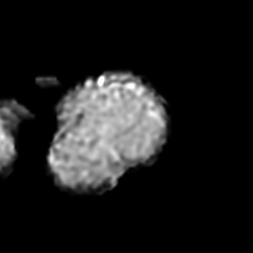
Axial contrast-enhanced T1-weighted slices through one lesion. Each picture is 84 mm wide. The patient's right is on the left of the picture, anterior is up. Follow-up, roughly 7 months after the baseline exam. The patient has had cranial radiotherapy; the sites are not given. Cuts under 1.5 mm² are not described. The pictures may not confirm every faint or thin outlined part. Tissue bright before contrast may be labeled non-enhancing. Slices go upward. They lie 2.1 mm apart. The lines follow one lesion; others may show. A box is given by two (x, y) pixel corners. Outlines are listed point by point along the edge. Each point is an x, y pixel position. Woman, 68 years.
Slice 1: the lesion has no outline here.
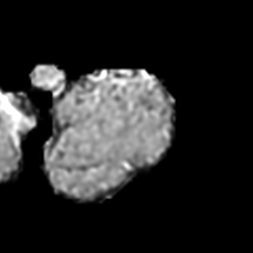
Slice 2: 2 mm, box (129, 103)-(133, 110).
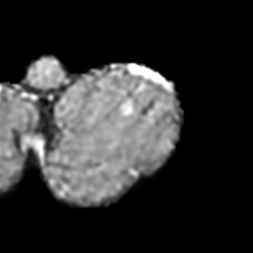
Slice 3: 7 × 5 mm, outline (129, 99) (133, 100) (133, 113) (130, 117) (123, 118) (120, 109) (122, 102).
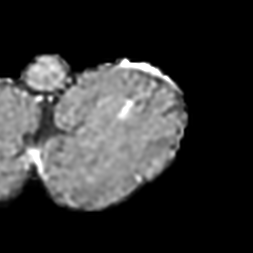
Slice 4: 8 × 4 mm, outline (125, 99) (133, 100) (133, 111) (128, 119) (119, 120) (118, 112).
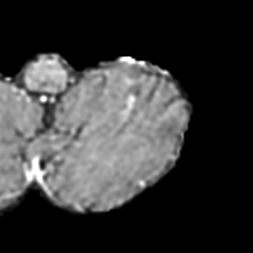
Slice 5: 9 × 3 mm, outline (129, 95) (133, 95) (135, 97) (135, 101) (133, 103) (133, 109) (130, 112) (129, 114) (129, 117) (126, 120) (123, 120) (122, 119) (122, 115) (121, 114) (121, 111) (125, 109) (128, 106) (129, 104).
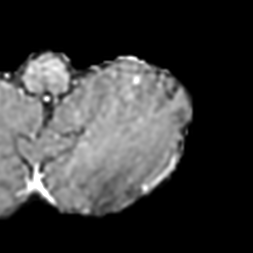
Slice 6: 2 mm, faint, box (127, 96)-(133, 101).
There is an enhancing metastasis in the left cerebellar hemisphere. It measures 9 × 3 mm in the axial plane and 9 mm in total height, with a volume of 0.14 mL.